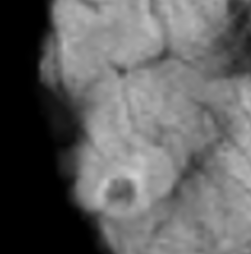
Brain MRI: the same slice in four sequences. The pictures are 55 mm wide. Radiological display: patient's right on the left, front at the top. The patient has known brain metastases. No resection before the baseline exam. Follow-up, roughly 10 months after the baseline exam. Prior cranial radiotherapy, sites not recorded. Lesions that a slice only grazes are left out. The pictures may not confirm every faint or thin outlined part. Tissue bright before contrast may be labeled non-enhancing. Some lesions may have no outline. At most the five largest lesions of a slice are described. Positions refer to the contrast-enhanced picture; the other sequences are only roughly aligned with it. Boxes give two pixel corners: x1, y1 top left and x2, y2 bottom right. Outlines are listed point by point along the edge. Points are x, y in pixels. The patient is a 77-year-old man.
FLAIR image.
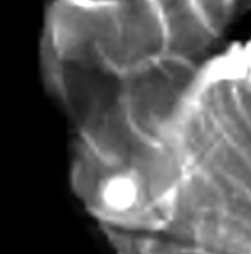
T2-weighted image.
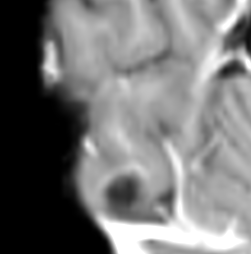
Post-contrast T1-weighted image.
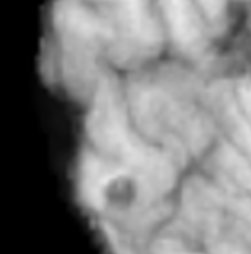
Unenhanced T1-weighted image.
A resection cavity of 10 × 8 mm lies in the right temporal lobe. Position: box x1=105 y1=169 x2=147 y2=208. Enhancing tissue at the cavity margin, 12 mm long and up to 3 mm thick, lies in the right temporal lobe. Its enhancement is faint at this level. There is no edema around it at this level. Position: outline 130,162 140,163 149,169 149,186 146,181 140,178 135,170 133,170 130,175 111,179 104,188 98,186 99,179 103,178 109,169 114,169.